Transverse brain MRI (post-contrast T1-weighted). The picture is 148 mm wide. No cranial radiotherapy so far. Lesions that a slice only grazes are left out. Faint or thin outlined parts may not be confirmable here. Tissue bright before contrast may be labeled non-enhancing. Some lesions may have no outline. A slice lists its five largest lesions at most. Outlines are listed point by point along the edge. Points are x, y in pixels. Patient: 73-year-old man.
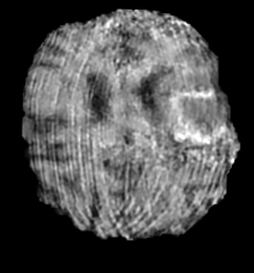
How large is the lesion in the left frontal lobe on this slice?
About 39 mm long and up to 12 mm thick.
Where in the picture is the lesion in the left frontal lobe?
Outline 183,91 213,91 215,94 208,98 185,97 179,102 180,111 183,113 184,119 202,135 212,136 222,125 227,127 227,132 224,133 215,144 195,145 188,141 177,142 174,140 173,134 169,128 169,124 172,121 169,98 177,92.
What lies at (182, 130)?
In the left frontal lobe there is enhancing tissue at the cavity margin, 39 mm long and up to 12 mm thick.